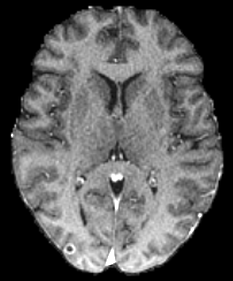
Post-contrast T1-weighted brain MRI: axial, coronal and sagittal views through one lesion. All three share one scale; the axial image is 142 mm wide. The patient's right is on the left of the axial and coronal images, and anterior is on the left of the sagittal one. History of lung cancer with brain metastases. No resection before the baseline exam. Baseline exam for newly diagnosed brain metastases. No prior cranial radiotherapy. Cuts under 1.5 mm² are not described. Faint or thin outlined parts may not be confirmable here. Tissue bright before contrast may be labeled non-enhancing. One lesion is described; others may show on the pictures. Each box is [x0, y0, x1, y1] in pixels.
Axial: 9 × 7 mm, box [63, 243, 77, 254].
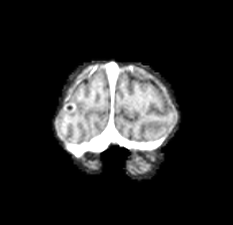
Coronal: 9 × 7 mm, box [63, 102, 77, 113].
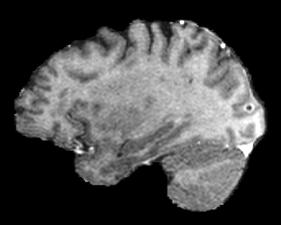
Sagittal: 7 × 7 mm, box [243, 102, 254, 113].
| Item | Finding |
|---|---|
| Lesion | enhancing nodule in the right parieto-occipital region |
| Size | 9 × 7 mm axial, 6 mm high, 0.20 mL |
| Non-enhancing core | 11% |